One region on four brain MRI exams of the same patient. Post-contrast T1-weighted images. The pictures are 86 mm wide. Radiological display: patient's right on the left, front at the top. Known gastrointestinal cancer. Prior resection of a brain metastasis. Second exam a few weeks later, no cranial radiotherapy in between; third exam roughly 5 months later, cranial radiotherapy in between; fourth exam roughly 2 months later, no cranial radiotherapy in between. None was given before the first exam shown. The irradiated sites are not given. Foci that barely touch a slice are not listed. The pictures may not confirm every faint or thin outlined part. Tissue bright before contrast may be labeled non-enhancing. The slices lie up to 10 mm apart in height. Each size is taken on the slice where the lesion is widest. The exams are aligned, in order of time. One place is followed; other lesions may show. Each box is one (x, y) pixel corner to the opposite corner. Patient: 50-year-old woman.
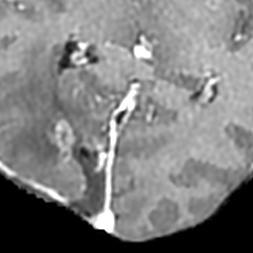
First exam: 12 × 10 mm, 0.30 mL, parts at box (45, 117) to (76, 141) and box (56, 143) to (68, 153).
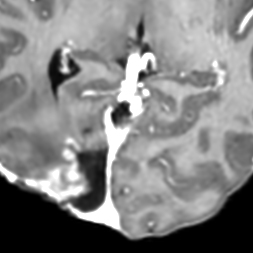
Second exam: 20 × 13 mm, 0.73 mL, box (48, 138) to (87, 196).
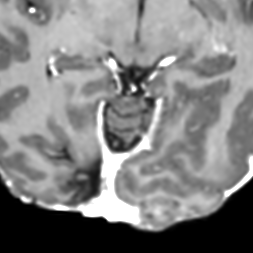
Third exam: 4 mm, 0.03 mL in two parts, faint, box (76, 175) to (86, 182).
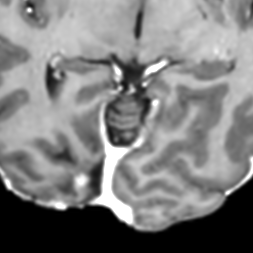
Fourth exam: 11 × 5 mm, 0.11 mL, box (74, 171) to (89, 202).
- Target: enhancement along the surgical cavity in the right cerebral hemisphere.
- On the second exam, it is larger: 20 mm, previously 12 mm.
- On the third exam, it has a volume of 0.03 mL, previously 0.73 mL.
- On the fourth exam, it has a volume of 0.11 mL, previously 0.03 mL.